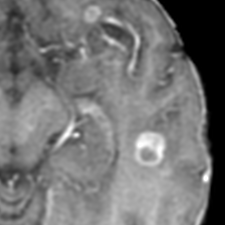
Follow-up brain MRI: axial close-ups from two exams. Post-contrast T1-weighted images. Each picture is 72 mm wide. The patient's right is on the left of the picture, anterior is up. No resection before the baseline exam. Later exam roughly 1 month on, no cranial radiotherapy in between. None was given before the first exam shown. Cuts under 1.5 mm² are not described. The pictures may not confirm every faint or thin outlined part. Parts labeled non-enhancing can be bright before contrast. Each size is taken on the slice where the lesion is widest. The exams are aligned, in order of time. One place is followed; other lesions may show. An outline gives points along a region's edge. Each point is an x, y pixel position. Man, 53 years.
First exam: 13 × 12 mm, 0.63 mL, outline 143,131 159,131 167,140 164,160 156,167 136,162 136,138.
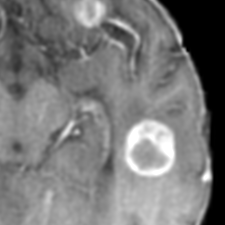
Second exam: 20 × 18 mm, 2.4 mL, outline 141,119 159,119 173,132 176,164 168,175 142,179 124,164 127,134.
Findings: The images follow a lesion in the left temporal lobe. On the second exam, it is larger: 20 mm, previously 13 mm.
Impression: Larger lesion in the left temporal lobe.